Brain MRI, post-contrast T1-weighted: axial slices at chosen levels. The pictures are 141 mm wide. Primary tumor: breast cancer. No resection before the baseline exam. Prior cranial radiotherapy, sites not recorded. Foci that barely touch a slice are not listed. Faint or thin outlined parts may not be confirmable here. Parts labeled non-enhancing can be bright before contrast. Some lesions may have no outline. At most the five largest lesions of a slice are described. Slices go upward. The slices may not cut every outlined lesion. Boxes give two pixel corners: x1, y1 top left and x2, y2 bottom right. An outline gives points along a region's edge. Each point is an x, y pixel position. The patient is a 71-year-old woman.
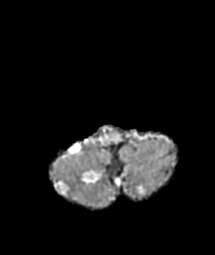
Slice 1: Enhancing nodule in the right cerebellar hemisphere, 11 × 9 mm; enhancing mass in the right cerebellar hemisphere, 15 × 11 mm; enhancing lesion in the left cerebellar hemisphere, 7 × 6 mm.
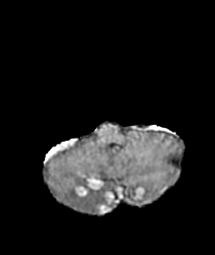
Slice 2: Faint lesion in the right cerebellar hemisphere, 5 × 4 mm, outline 73,177 75,179 75,184 73,185 71,182 68,181 69,178; enhancing mass in the right cerebellar hemisphere, 20 × 18 mm in three parts; enhancing lesion in the right cerebellar hemisphere, 17 × 9 mm in two parts; metastasis in the left cerebellar hemisphere, 17 × 7 mm in two parts.
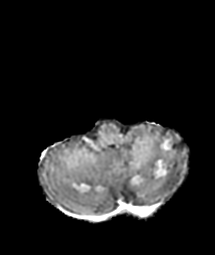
Slice 3: Enhancing lesion in the right cerebellar hemisphere, 22 × 7 mm in two parts; enhancing metastasis in the left cerebellar hemisphere, 9 × 8 mm; metastasis in the left cerebellar hemisphere, 13 × 10 mm; enhancing metastasis in the left cerebellar hemisphere, 10 × 8 mm.
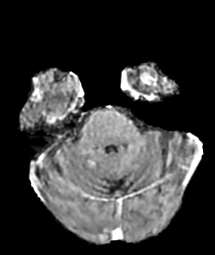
Slice 4: Metastasis in the right temporal lobe, 11 × 10 mm; metastasis in the right cerebellar hemisphere, 8 × 6 mm; enhancing metastasis in the right occipital lobe, 6 × 5 mm; metastatic lesion in the left temporal lobe, 13 × 9 mm.
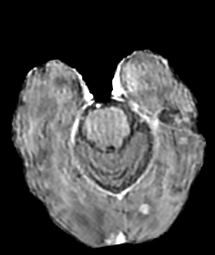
Slice 5: Lesion in the right temporal lobe, 5 mm, box x1=38 y1=165 x2=44 y2=171; metastasis in the right occipital lobe, 4 mm; enhancing lesion near the tentorium on the left, 8 × 8 mm; metastasis in the left temporal lobe, 6 × 5 mm.
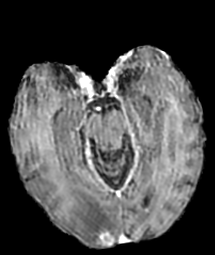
Slice 6: Metastasis in the right occipital lobe, 12 × 10 mm; enhancing metastasis near the tentorium on the left, 2 mm.
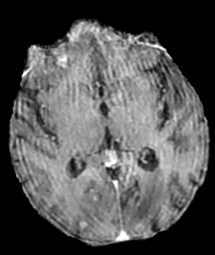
Slice 7: Metastasis in the right frontal lobe, 10 × 9 mm; enhancing nodule in the right parieto-occipital region, 6 × 5 mm; lesion in the left parieto-occipital region, 4 mm, box x1=136 y1=224 x2=140 y2=230.
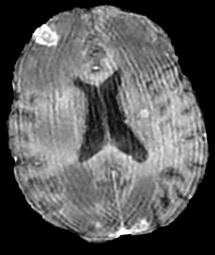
Slice 8: Metastatic lesion in the right frontal lobe, 18 × 15 mm; metastasis in the right parieto-occipital region, 4 mm; enhancing metastasis in the right parietal lobe, 6 × 5 mm; enhancing lesion in the left parieto-occipital region, 13 × 9 mm; enhancing lesion in the left subinsular region, 7 × 7 mm.
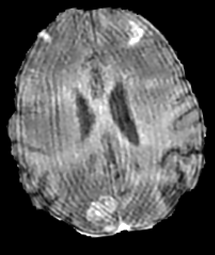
Slice 9: Metastatic lesion in the right frontal lobe, 10 × 6 mm; enhancing mass in the right parietal lobe, 25 × 22 mm; enhancing metastasis in the left cerebral hemisphere, 4 mm; enhancing metastasis in the left frontal lobe, 19 × 14 mm; enhancing metastasis in the left frontal lobe, 7 × 6 mm.
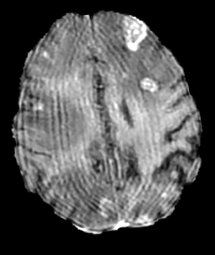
Slice 10: Enhancing metastasis in the right frontal lobe, 8 × 6 mm; enhancing metastasis in the right parietal lobe, 14 × 10 mm; enhancing mass in the left frontal lobe, 23 × 16 mm; enhancing metastasis in the left parieto-occipital region, 8 × 6 mm; metastasis in the left frontal lobe, 13 × 9 mm (eight outlined lesions in all).
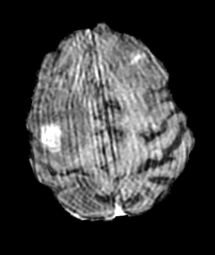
Slice 11: Metastasis in the right frontal lobe, 21 × 18 mm; enhancing metastasis in the left frontal lobe, 11 × 7 mm; enhancing lesion in the left frontoparietal region, 8 × 5 mm; enhancing lesion in the left frontal lobe, 4 mm.
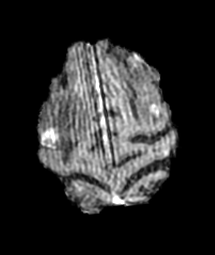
Slice 12: Enhancing lesion in the right frontal lobe, 14 × 12 mm; metastasis in the left frontal lobe, 8 × 7 mm; enhancing nodule in the left frontal lobe, 9 × 8 mm; enhancing nodule in the left frontoparietal region, 5 × 4 mm.
Findings: Outlined metastases on these slices: 34. The largest by volume lies in the right parietal lobe and measures 25 × 22 mm.
Impression: Multiple brain metastases.